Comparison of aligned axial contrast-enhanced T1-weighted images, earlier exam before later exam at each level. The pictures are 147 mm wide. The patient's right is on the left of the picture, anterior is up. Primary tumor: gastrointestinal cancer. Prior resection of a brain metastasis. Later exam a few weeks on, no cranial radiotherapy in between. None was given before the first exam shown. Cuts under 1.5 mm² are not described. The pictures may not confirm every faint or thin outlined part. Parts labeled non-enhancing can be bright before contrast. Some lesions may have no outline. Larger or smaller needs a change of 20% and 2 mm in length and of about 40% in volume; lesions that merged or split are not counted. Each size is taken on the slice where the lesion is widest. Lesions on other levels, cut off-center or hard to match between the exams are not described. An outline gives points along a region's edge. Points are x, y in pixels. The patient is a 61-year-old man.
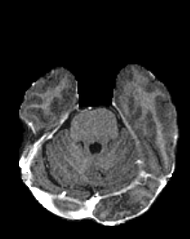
Level 1, earlier: no lesion outlined.
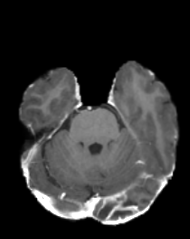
Level 1, later: the enhancing tissue at the cavity margin near the tentorium on the left is new, measuring 7 mm, outline 130,205 135,205 138,207 138,211 134,211 134,209 132,207 130,207.
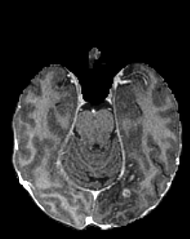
Level 2, earlier: no lesion outlined.
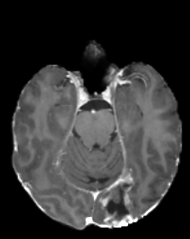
Level 2, later: the enhancement along the surgical cavity on the left was not there before and measures 23 mm, parts at outline 105,211 109,212 109,217 104,216 and outline 129,213 133,216 133,219 128,220 127,221 127,225 120,226 118,228 115,228 114,226 111,225 111,221 113,224 115,225 118,221 123,219.
Among the lesions described: two new.